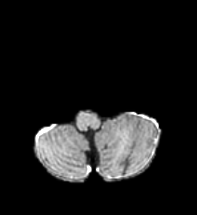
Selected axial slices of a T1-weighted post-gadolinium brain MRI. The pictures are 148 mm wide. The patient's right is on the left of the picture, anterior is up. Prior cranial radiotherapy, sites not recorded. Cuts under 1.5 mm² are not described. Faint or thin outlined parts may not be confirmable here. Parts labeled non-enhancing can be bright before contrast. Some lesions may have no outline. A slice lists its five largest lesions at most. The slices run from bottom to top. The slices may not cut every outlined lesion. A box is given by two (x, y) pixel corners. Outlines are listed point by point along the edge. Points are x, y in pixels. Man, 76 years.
Slice 1: No metastasis recorded here.
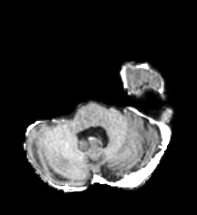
Slice 2: No metastasis recorded here.
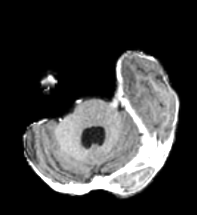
Slice 3: Enhancing metastasis in the left posterior fossa, 7 × 5 mm.
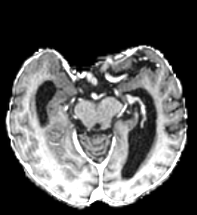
Slice 4: Metastasis near the midline, 10 × 6 mm.
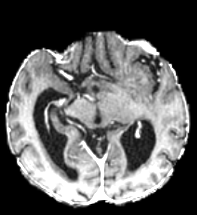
Slice 5: Faint lesion near the midline, 8 × 7 mm, (92, 83); enhancing nodule in the paramedian frontal region, 4 mm.
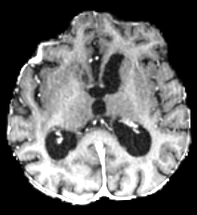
Slice 6: No metastasis recorded here.
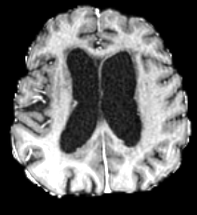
Slice 7: No metastasis is outlined at this level.
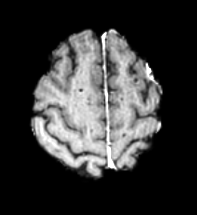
Slice 8: No metastasis recorded here.
The exam shows three outlined metastases, 0.49 mL in all. The largest by volume, 10 × 6 mm, is near the midline.